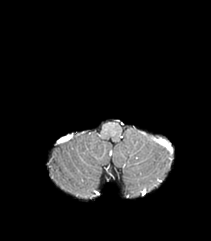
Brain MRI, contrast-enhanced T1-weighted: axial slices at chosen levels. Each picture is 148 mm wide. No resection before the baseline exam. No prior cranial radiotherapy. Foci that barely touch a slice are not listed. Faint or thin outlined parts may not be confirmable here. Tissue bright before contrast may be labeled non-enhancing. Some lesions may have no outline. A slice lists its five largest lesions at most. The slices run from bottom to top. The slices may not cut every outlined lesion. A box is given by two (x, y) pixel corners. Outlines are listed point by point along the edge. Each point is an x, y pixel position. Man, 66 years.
Slice 1: No lesion marked on this slice.
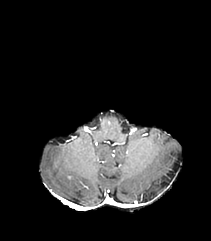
Slice 2: Enhancing nodule in the right cerebellar hemisphere, 4 mm.
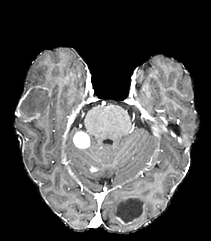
Slice 3: Largely non-enhancing metastasis in the right temporal lobe, 30 × 21 mm; lesion near the tentorium on the right, 15 × 12 mm; enhancing lesion in the right medial cerebellum, 7 × 6 mm; largely non-enhancing lesion in the left cerebral hemisphere, 23 × 21 mm, outline (125, 195) (137, 195) (145, 204) (144, 217) (126, 227) (115, 219) (115, 207).
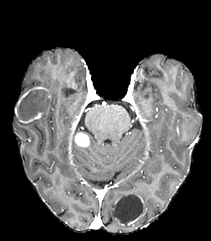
Slice 4: Largely non-enhancing metastasis in the right temporal lobe, 31 × 22 mm; metastasis near the tentorium on the right, 13 × 10 mm; enhancing metastasis in the right medial cerebellum, 4 mm; largely non-enhancing lesion in the left cerebral hemisphere, 26 × 24 mm, outline (125, 192) (141, 195) (147, 208) (145, 216) (130, 227) (118, 225) (112, 211) (115, 200).
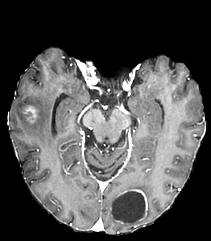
Slice 5: Largely non-enhancing metastasis in the right temporal lobe, 15 × 13 mm; largely non-enhancing lesion in the left cerebral hemisphere, 29 × 26 mm.
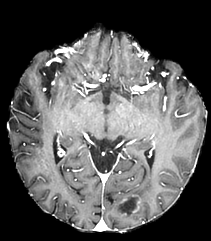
Slice 6: Largely non-enhancing lesion in the left cerebral hemisphere, 20 × 16 mm, outline (130, 193) (140, 195) (143, 208) (133, 217) (121, 217) (116, 206).
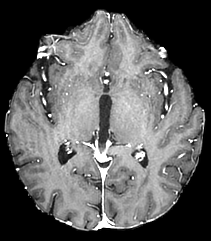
Slice 7: Poorly enhancing lesion in the right temporal lobe, 12 × 8 mm, outline (28, 140) (37, 141) (39, 154) (35, 156) (26, 147).
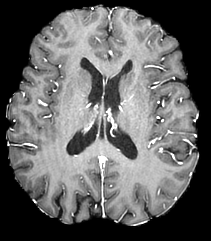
Slice 8: No metastasis is outlined at this level.
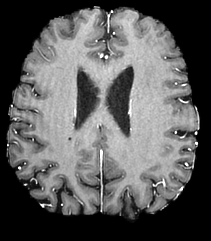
Slice 9: Lesion in the right frontoparietal region, 5 mm, box (66, 136)-(72, 141).
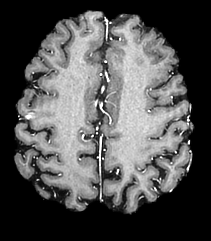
Slice 10: Metastasis in the right frontal lobe, 8 × 5 mm.
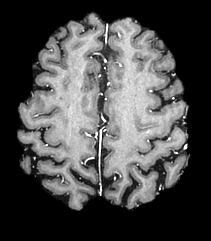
Slice 11: Metastasis in the left frontoparietal region, 4 mm.
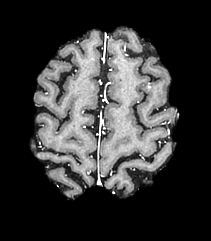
Slice 12: Metastasis in the left frontal lobe, 4 mm.
- The exam shows ten outlined metastases, 20 mL in all.
- The largest by volume lies in the left cerebral hemisphere and measures 29 × 26 mm.